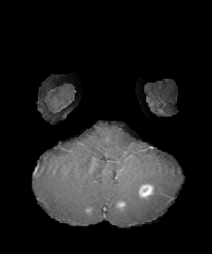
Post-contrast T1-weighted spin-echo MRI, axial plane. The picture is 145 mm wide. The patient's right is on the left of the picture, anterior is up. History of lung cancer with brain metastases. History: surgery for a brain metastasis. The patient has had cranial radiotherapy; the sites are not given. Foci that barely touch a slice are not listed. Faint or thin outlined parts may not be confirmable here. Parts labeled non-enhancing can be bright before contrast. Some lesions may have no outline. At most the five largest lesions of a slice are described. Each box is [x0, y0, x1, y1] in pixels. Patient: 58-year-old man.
{"lesions on this slice": 2, "lesion 1": "poorly enhancing lesion in the right cerebellar hemisphere, 5 mm; box [87, 207, 94, 210]", "lesion 2": "metastatic lesion in the left cerebellar hemisphere, 12 × 10 mm, non-enhancing center; box [137, 184, 153, 200]"}